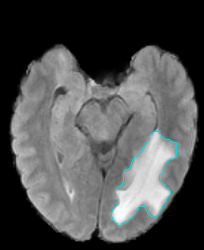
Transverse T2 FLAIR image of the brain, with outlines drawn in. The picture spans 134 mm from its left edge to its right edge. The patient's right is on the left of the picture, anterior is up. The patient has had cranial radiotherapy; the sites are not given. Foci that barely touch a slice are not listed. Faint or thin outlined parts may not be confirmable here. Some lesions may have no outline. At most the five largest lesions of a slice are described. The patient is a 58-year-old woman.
Cyan: edema.